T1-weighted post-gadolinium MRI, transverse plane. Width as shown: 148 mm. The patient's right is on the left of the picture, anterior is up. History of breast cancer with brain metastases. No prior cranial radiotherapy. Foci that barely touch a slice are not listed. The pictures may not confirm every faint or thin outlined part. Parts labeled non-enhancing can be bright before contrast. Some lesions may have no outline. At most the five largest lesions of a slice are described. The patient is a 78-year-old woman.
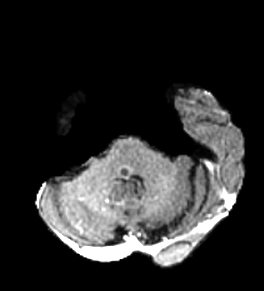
There is a metastasis in the brainstem, measuring 10 × 8 mm. It enhances as a rim around a non-enhancing center.